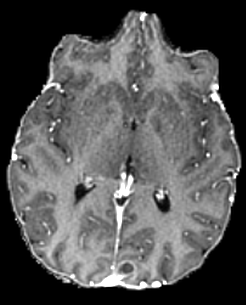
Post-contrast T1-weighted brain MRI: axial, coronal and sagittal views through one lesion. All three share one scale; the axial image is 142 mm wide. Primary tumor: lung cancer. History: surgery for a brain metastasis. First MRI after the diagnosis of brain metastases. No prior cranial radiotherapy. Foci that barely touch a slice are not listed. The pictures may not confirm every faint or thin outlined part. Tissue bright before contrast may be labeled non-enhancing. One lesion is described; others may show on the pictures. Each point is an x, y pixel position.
Axial: 13 × 13 mm, faint, (126, 268).
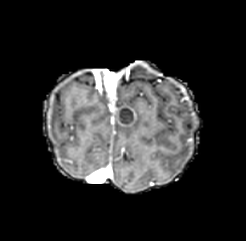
Coronal: 13 × 12 mm, faint, (126, 116).
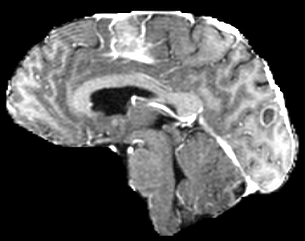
Sagittal: 14 × 12 mm, faint, (268, 116).
- The images show a ring-enhancing lesion in the left parieto-occipital region.
- Overall size: 13 × 13 mm axially, 13 mm craniocaudally; volume 0.86 mL.
- About 31% of the lesion does not enhance.